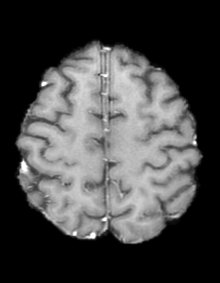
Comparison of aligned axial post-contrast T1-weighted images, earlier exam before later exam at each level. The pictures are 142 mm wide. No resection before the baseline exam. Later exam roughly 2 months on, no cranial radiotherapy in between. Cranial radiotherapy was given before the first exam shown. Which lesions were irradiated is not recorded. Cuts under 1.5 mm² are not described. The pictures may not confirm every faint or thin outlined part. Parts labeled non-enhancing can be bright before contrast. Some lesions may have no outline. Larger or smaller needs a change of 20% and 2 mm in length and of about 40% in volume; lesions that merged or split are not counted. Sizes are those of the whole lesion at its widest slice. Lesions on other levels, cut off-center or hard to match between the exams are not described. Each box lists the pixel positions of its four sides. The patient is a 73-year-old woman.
Level 1, earlier: no lesion outlined.
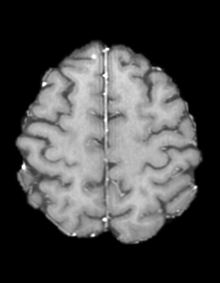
Level 1, later: the lesion in the right frontal lobe is visible now (4 mm) and was not on the earlier exam, box left=90, top=54, right=97, bottom=60.
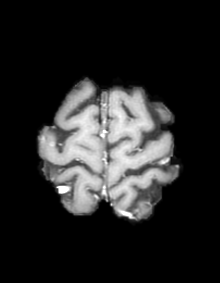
Level 2, earlier: lesion in the right frontal region, 4 mm, faint, box left=49, top=141, right=55, bottom=147.
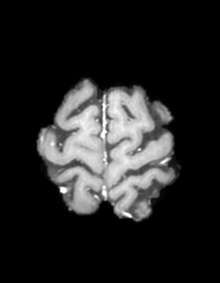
Level 2, later: the lesion in the right frontal region measures 4 mm, previously 4 mm (volume 0.04 to 0.02 mL), box left=49, top=141, right=54, bottom=147.
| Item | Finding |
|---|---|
| Changes | one newly visible |